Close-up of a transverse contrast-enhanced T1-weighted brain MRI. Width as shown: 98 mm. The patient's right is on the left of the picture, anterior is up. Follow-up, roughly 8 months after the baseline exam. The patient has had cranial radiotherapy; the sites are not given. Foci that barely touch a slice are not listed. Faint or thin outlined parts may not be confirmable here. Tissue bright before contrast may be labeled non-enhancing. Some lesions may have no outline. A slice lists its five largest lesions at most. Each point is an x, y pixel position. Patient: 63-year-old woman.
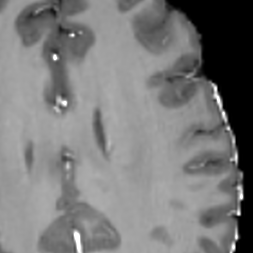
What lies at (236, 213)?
A thin, surface-based enhancing metastasis, 32 mm from end to end in three parts in the part shown, lies over the left cerebral hemisphere.